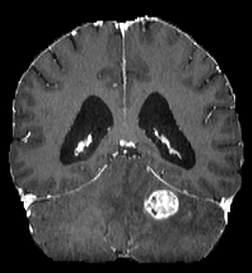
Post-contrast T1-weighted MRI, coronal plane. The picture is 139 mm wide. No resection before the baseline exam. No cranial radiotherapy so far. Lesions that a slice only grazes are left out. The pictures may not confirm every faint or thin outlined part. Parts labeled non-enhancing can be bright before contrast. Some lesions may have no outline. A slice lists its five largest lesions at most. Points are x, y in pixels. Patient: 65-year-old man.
In the left cerebellar hemisphere there is an enhancing mass, 21 × 17 mm. A small part of it does not enhance. In the picture: (160, 205).